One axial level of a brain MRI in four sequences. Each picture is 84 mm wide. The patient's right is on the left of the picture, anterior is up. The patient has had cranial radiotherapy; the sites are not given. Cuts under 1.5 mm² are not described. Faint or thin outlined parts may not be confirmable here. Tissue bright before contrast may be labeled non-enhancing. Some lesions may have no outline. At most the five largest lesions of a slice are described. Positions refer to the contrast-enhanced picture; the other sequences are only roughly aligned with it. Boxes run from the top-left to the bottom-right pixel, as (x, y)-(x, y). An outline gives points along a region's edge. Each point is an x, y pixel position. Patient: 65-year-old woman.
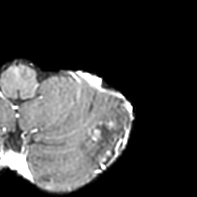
Contrast-enhanced T1-weighted image.
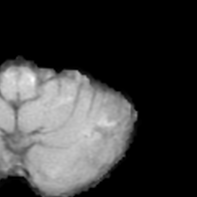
Unenhanced T1-weighted image.
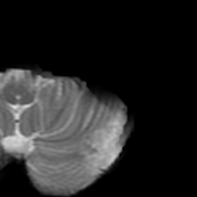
T2-weighted image.
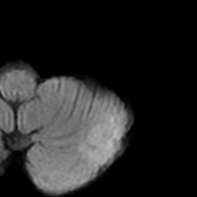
T2 FLAIR image.
- There is a surgical cavity in the left cerebellar hemisphere, 13 × 10 mm on this slice. T2/FLAIR-bright signal of 7 × 6 mm, edema or treatment change, borders it. Position: parts at box (85, 129)-(96, 142) and box (96, 122)-(118, 152).
- Enhancing tissue at the cavity margin in the left cerebellar hemisphere measures 14 × 13 mm in five parts. Edema of 6 × 3 mm is outlined next to it on this slice. Position: largest parts at box (88, 125)-(100, 135) and outline (94, 137) (96, 137) (96, 140) (89, 145) (88, 144) (88, 141) (89, 140) (92, 140) and box (95, 121)-(103, 126).
- Enhancing tissue at the cavity margin, 8 × 6 mm, lies in the left cerebellar hemisphere. It touches the same patch of bright signal. In the picture: box (98, 150)-(113, 167).